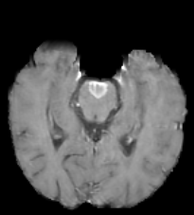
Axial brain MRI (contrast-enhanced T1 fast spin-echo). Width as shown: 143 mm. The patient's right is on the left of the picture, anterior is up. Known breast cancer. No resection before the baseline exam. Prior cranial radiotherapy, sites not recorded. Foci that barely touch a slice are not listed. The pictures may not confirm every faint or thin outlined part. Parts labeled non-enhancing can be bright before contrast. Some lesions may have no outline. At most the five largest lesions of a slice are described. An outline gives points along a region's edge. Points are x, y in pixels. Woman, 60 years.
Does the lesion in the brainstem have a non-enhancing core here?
Yes, a non-enhancing core is outlined in it.
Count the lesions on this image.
One: 15 × 11 mm in the brainstem.